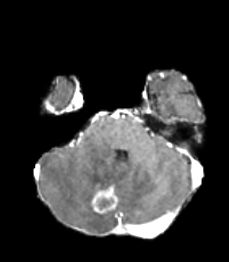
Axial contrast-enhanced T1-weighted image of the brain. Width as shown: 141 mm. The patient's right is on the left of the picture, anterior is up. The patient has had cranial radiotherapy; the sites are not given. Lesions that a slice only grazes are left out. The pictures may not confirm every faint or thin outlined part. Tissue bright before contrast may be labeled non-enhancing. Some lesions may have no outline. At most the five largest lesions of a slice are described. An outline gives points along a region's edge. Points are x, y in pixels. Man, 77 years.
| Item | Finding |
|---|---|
| Lesion 1 | centrally non-enhancing metastasis in the right cerebellar hemisphere, 20 × 18 mm, non-enhancing center; outline (98, 183) (103, 187) (113, 185) (118, 196) (117, 208) (107, 214) (98, 214) (92, 210) (91, 200) |